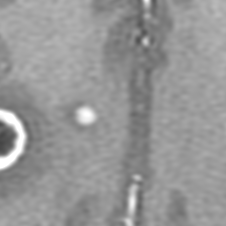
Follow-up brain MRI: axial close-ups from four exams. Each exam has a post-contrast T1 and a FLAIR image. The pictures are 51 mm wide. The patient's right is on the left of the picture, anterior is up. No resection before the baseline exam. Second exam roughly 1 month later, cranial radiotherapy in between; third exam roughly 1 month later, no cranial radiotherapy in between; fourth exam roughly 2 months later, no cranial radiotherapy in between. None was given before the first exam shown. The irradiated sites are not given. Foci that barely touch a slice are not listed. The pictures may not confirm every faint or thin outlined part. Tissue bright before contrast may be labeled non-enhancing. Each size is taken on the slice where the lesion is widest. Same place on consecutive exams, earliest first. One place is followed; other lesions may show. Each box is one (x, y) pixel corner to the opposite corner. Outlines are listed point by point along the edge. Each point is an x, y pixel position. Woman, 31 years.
First exam: 6 × 6 mm, 0.13 mL, outline 81,107 92,108 99,121 90,126 81,124 77,115.
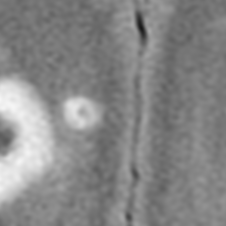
First exam, FLAIR: edema 32 × 25 mm at this level.
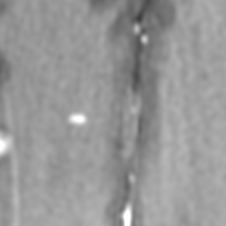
Second exam: 5 × 4 mm, 0.06 mL, box (70, 113) to (89, 128).
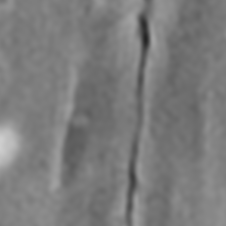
Second exam, FLAIR: no edema outlined at this level.
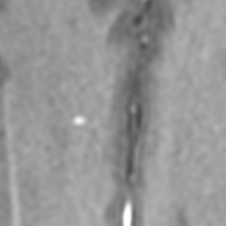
Third exam: 4 mm, 0.02 mL, box (73, 118) to (88, 129).
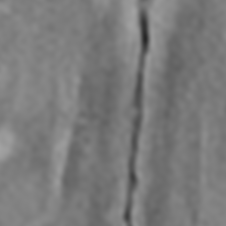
Third exam, FLAIR: no edema outlined at this level.
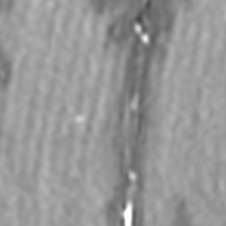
Fourth exam: 3 mm, 0.02 mL, faint, box (76, 116) to (89, 126).
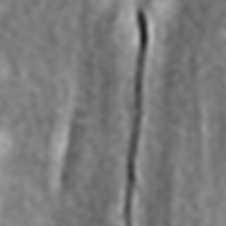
Fourth exam, FLAIR: no edema outlined at this level.
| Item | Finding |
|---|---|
| Lesion | metastasis in the right cerebral hemisphere |
| Second exam | measures 5 mm, previously 6 mm (volume 0.13 to 0.06 mL) |
| Third exam | measures 4 mm, previously 5 mm (volume 0.06 to 0.02 mL) |
| Fourth exam | measures 3 mm against 4 mm before (volume 0.02 to 0.02 mL) |